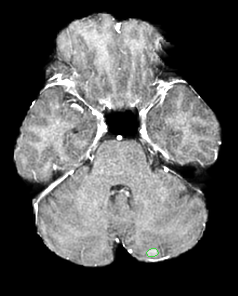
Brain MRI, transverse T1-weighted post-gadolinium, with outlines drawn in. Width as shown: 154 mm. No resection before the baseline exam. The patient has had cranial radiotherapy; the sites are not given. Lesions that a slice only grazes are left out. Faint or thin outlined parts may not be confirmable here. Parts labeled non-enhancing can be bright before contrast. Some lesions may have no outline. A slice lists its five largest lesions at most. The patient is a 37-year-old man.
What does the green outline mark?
In the left cerebellar hemisphere there is an enhancing nodule, 7 × 5 mm.